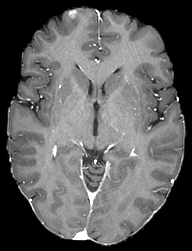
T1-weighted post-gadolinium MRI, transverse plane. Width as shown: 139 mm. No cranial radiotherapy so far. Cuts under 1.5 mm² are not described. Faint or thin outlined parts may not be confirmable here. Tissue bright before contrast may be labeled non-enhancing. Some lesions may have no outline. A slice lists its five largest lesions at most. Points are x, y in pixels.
Two metastases lie at this level. An enhancing nodule, 8 × 6 mm, lies in the right frontal lobe. Location in the picture: (72, 13). There is a lesion in the left frontal lobe, measuring 3 mm. It barely stands out from the surrounding brain here. Position: (162, 60).